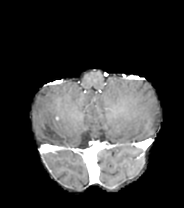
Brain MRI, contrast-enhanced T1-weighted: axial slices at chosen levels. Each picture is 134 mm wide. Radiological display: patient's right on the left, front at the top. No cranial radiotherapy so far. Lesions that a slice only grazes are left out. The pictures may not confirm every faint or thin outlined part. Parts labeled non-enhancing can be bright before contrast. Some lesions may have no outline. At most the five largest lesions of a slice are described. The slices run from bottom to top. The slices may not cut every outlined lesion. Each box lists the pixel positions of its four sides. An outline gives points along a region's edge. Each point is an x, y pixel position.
Slice 1: Enhancing metastasis in the right cerebellar hemisphere, 4 mm, (57, 118).
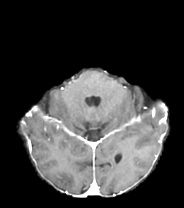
Slice 2: No metastasis is outlined at this level.
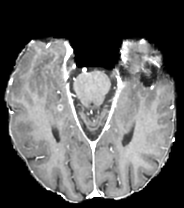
Slice 3: Enhancing metastasis in the right temporal lobe, 7 × 6 mm, (60, 107).
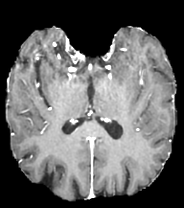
Slice 4: No metastasis is outlined at this level.
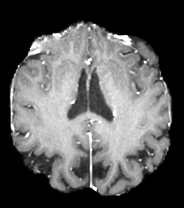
Slice 5: No lesion marked on this slice.
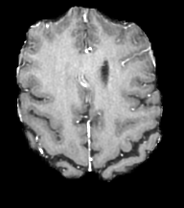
Slice 6: No metastasis is outlined at this level.
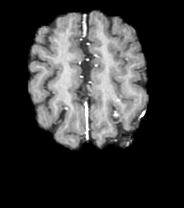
Slice 7: Faint lesion in the left frontal lobe, 9 × 9 mm, (117, 118).
Number of metastases: three; total tumor volume 0.36 mL. The largest by volume lies in the left frontal lobe and measures 9 × 9 mm. Two lie above the tentorium and one below it.